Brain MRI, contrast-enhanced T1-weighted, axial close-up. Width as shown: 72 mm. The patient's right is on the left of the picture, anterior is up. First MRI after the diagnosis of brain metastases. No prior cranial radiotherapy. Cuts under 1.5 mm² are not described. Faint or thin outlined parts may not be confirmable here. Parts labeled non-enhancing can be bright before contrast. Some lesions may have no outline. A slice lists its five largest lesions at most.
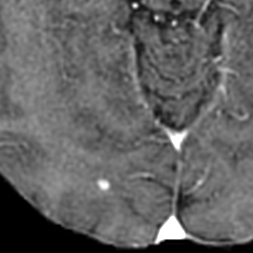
- A metastatic lesion, 6 × 5 mm, lies near the tentorium on the right. It has a part labeled non-enhancing.